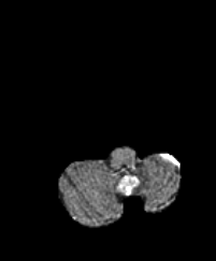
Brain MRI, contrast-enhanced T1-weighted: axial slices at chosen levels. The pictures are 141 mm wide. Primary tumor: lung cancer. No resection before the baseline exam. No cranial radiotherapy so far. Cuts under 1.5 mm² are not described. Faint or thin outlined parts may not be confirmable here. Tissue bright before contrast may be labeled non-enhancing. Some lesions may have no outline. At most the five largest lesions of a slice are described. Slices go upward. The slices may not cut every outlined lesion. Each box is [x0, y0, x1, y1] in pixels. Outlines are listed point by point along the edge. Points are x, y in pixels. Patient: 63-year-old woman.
Slice 1: Enhancing lesion in the cerebellum near the midline, 16 × 14 mm, outline 125,175 135,175 140,180 140,185 133,190 131,196 125,196 117,189 118,183.
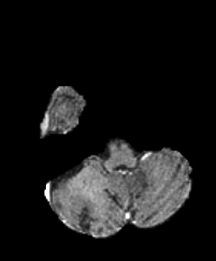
Slice 2: No lesion marked on this slice.
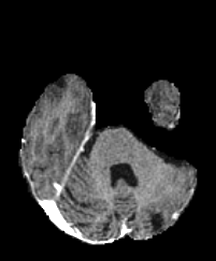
Slice 3: Enhancing lesion in the left cerebellar hemisphere, 5 mm, box [172, 212, 178, 218].
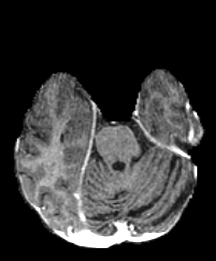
Slice 4: No metastasis is outlined at this level.
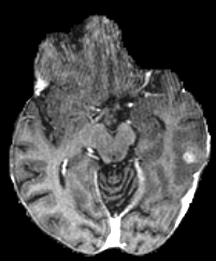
Slice 5: Enhancing metastasis in the left temporal lobe, 9 × 6 mm, outline 183,154 196,157 196,161 192,164 187,164 183,160.
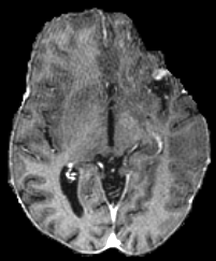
Slice 6: No metastasis recorded here.
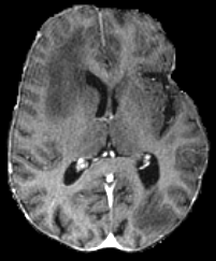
Slice 7: No lesion marked on this slice.
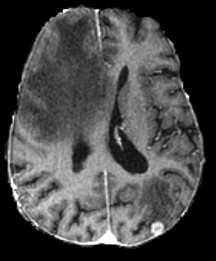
Slice 8: Enhancing lesion in the left parieto-occipital region, 10 × 8 mm, outline 156,221 162,222 165,229 154,235 150,231 150,226.
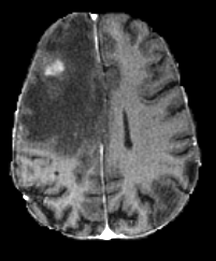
Slice 9: Enhancing metastasis in the right frontal lobe, 14 × 10 mm, outline 54,60 60,60 65,70 57,75 45,75 46,65; faint lesion in the right frontoparietal region, 5 mm, box [72, 132, 77, 139].
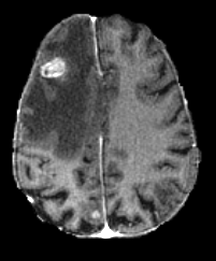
Slice 10: Enhancing mass in the right frontal lobe, 19 × 15 mm, outline 54,57 63,58 67,62 67,75 64,78 59,79 47,79 42,77 40,74 40,67; enhancing metastasis in the paramedian parieto-occipital region, 7 × 7 mm, outline 96,209 99,209 100,218 92,218 91,212.
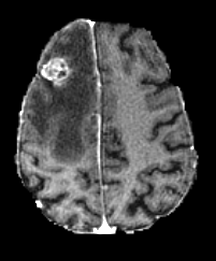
Slice 11: Enhancing mass in the right frontal lobe, 21 × 20 mm, outline 54,57 64,58 69,68 72,69 68,78 68,83 64,88 56,88 40,74 42,66 50,58; metastasis in the paramedian parietal region, 4 mm, box [103, 185, 108, 190].
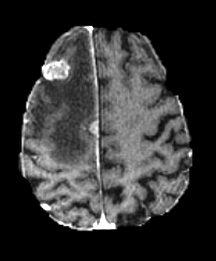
Slice 12: Enhancing metastasis in the right frontal lobe, 19 × 15 mm, outline 60,58 64,58 71,67 68,78 64,80 54,80 52,82 44,78 43,67 49,61 59,60; enhancing metastasis near the midline, 10 × 6 mm, outline 95,120 97,125 96,135 89,132 89,125.
Nine metastases are outlined on this exam, with a total volume of 5.5 mL. The largest by volume, 21 × 20 mm, is in the right frontal lobe. Supratentorial: seven; infratentorial: two.